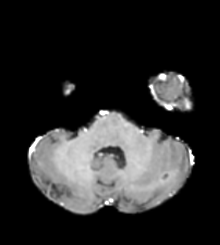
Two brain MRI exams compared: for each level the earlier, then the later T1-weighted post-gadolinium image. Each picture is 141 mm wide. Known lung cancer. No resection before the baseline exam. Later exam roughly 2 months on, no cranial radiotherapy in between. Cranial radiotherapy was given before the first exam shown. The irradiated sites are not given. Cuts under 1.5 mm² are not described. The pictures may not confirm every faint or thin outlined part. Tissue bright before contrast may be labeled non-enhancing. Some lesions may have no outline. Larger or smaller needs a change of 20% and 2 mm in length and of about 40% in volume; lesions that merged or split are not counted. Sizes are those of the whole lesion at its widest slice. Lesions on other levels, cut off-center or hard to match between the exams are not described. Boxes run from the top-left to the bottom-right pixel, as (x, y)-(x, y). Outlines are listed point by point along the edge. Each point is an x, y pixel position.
Level 1, earlier: lesion in the left cerebellar hemisphere, 7 mm, parts at outline (163, 174) (164, 176) (163, 177) (161, 176) and (169, 176).
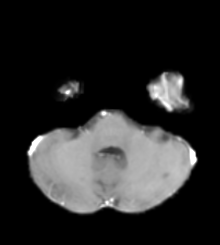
Level 1, later: the lesion in the left cerebellar hemisphere is not outlined any more (7 mm before).
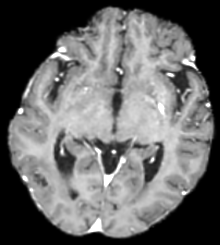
Level 2, earlier: lesion in the right temporo-occipital region, 10 mm, faint, outline (38, 167) (41, 167) (41, 170) (43, 172) (46, 173) (48, 178) (45, 177) (42, 173) (40, 173) (40, 172) (39, 173) (36, 173) (36, 170) (38, 169).
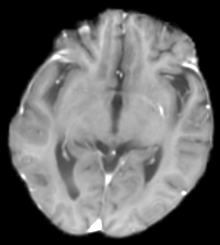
Level 2, later: the lesion in the right temporo-occipital region is not outlined any more (10 mm before).
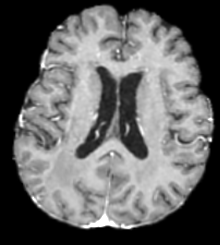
Level 3, earlier: lesion in the right parieto-occipital region, 3 mm, box (37, 196)-(40, 200).
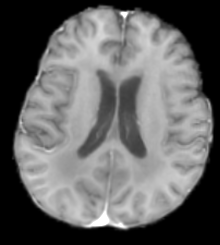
Level 3, later: the lesion in the right parieto-occipital region is not outlined any more (3 mm before).
- Among the lesions described: three no longer outlined.